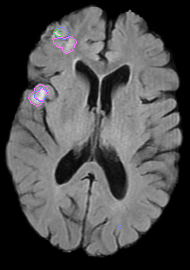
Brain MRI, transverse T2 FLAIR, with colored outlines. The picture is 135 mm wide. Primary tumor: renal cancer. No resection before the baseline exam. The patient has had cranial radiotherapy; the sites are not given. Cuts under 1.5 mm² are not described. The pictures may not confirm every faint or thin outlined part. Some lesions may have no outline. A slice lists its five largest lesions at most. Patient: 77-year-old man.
Blue: tumor; green: non-enhancing core; magenta: edema.
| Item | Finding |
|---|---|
| Lesions on this slice | 3 |
| Lesion 1 | metastasis in the right fronto-insular region, 10 × 8 mm, edema 16 × 11 mm |
| Lesion 2 | metastasis in the right frontal lobe, 11 × 8 mm, edema 17 × 12 mm |
| Lesion 3 | lesion in the left parieto-occipital region, 2 mm, no edema outlined |